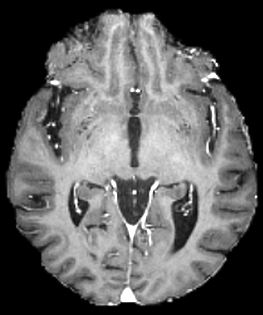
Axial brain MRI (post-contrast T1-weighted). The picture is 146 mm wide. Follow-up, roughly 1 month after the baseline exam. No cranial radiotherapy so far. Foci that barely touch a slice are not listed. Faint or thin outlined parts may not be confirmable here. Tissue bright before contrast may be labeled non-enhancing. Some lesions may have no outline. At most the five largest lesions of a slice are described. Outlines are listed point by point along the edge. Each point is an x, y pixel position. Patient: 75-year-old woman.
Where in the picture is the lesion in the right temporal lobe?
Outline (46, 110) (46, 116) (44, 117) (40, 122) (38, 122) (36, 120) (37, 117) (39, 117) (41, 115) (41, 112) (43, 112).
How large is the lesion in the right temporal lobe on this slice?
About 8 × 4 mm.